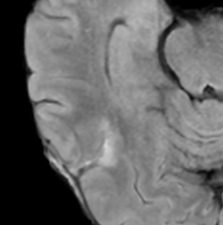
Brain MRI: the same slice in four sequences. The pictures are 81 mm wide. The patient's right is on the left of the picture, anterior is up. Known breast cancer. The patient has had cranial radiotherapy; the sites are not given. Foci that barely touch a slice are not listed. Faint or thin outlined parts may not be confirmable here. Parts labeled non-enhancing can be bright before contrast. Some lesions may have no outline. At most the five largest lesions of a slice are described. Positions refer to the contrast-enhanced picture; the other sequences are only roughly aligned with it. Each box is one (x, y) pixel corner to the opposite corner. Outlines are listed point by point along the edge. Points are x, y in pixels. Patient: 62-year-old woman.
T2 FLAIR image.
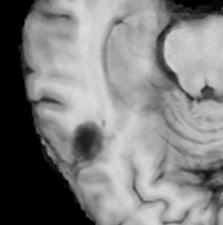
Unenhanced T1-weighted image.
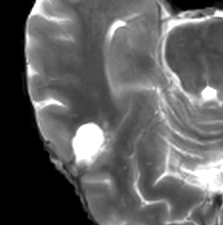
T2-weighted image.
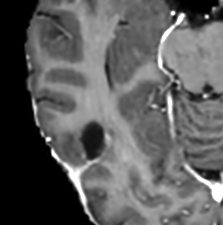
Contrast-enhanced T1-weighted image.
A resection cavity of 15 × 10 mm lies in the right temporal lobe. T2/FLAIR-bright signal of 8 × 6 mm, edema or treatment change, borders it. Position: box (80, 121) to (107, 161). Enhancing tissue at the cavity margin in the right temporal lobe measures 20 × 7 mm in three parts. The same patch of bright signal touches it. Location in the picture: parts at outline 97,158 100,160 97,164 93,165 83,175 81,176 74,175 75,168 82,166 88,160 and box (81, 155) to (86, 159) and box (105, 132) to (113, 148).